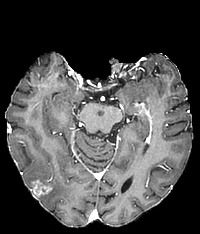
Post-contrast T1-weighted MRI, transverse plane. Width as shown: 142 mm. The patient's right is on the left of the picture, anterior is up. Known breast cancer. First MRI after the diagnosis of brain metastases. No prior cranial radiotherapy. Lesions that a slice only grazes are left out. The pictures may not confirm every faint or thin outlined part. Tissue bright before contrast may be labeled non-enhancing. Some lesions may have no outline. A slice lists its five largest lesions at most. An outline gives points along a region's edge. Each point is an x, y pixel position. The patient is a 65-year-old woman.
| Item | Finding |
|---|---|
| Lesion 1 | enhancing metastasis near the tentorium on the right, 16 × 12 mm, small non-enhancing parts; outline 35,180 40,180 44,185 52,187 52,191 47,195 42,195 39,198 32,192 32,184 31,182 |